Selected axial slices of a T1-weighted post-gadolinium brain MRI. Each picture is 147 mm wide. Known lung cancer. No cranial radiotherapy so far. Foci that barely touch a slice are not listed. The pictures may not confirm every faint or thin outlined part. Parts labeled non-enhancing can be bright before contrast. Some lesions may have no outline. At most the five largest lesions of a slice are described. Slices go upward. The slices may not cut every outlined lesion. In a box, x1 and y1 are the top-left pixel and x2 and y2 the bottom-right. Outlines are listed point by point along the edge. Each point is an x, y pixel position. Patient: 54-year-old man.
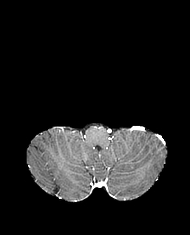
Slice 1: No lesion marked on this slice.
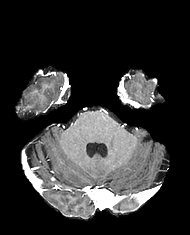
Slice 2: Enhancing lesion in the right posterior fossa, 5 mm, box x1=50 y1=176 x2=56 y2=181.
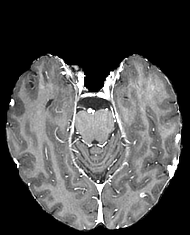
Slice 3: Enhancing lesion in the left temporo-occipital region, 6 × 5 mm, outline 141,192 145,192 144,198 140,198.
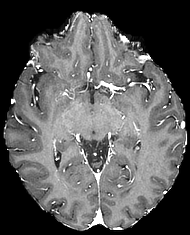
Slice 4: No metastasis recorded here.
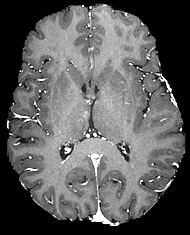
Slice 5: Enhancing metastasis near the midline, 7 × 5 mm, outline 85,110 87,110 89,113 89,115 87,116 88,116 87,119 83,117 83,115 85,114 83,113.
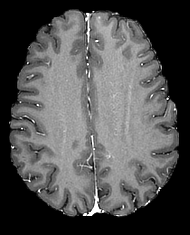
Slice 6: Enhancing metastasis in the left frontal lobe, 3 mm, box x1=98 y1=15 x2=100 y2=19.
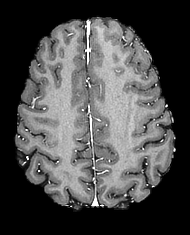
Slice 7: No metastasis is outlined at this level.
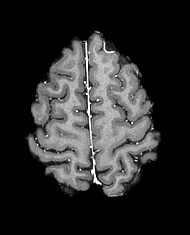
Slice 8: No metastasis is outlined at this level.
Number of metastases: four; total tumor volume 0.15 mL. The largest by volume, 7 × 5 mm, is near the midline.